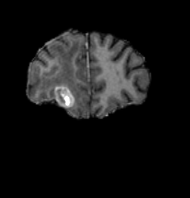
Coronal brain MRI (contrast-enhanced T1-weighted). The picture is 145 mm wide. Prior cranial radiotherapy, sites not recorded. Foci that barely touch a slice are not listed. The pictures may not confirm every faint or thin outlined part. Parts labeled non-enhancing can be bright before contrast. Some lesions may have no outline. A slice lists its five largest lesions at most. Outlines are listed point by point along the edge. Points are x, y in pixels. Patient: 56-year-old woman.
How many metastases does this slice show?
One: 20 × 15 mm in the right frontal lobe.
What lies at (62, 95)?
In the right frontal lobe there is a metastatic lesion, 20 × 15 mm. It has a non-enhancing center.
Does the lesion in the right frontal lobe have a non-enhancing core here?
Yes, a non-enhancing core is outlined in it.